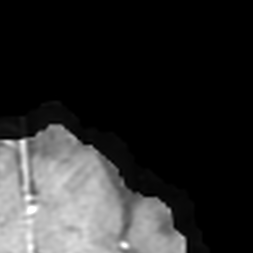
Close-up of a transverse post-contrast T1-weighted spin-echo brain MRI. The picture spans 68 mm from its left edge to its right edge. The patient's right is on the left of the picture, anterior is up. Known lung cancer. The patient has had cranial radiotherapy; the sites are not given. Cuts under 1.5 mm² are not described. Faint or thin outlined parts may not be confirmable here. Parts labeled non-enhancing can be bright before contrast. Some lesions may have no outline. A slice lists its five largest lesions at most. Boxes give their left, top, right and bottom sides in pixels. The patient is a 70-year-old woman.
- There is a lesion in the left frontal lobe, measuring 12 × 10 mm. Position: box left=54, top=166, right=96, bottom=202.